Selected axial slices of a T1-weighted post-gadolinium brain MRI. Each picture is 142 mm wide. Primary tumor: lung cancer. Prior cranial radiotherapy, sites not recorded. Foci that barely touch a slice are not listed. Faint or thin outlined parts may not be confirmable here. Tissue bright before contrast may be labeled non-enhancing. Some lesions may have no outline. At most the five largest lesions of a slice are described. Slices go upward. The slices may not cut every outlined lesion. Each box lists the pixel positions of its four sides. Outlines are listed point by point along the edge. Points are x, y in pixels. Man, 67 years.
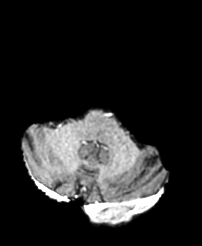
Slice 1: No metastasis is outlined at this level.
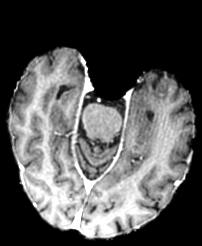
Slice 2: No lesion marked on this slice.
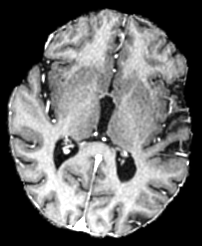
Slice 3: No lesion marked on this slice.
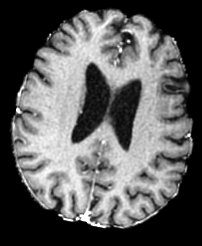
Slice 4: No lesion marked on this slice.
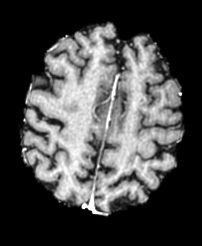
Slice 5: Metastatic lesion in the left frontal lobe, 6 × 4 mm, outline (139, 98) (146, 98) (146, 101) (142, 104) (138, 103).
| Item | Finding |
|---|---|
| Metastasis | single, 6 × 4 mm in the left frontal lobe, 0.04 mL |